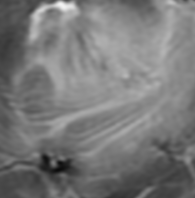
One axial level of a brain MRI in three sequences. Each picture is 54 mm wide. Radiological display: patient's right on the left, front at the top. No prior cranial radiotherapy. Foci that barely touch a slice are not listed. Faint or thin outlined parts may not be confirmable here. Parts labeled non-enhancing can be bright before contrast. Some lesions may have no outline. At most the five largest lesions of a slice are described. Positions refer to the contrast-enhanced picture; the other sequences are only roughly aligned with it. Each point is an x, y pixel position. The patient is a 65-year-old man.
T2-weighted image.
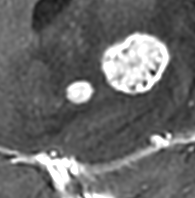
Post-contrast T1-weighted image.
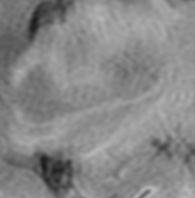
T2 FLAIR image.
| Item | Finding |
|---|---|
| Lesion 1 | enhancing metastasis in the cerebellum near the midline, 9 × 8 mm, edema 59 × 34 mm; (78, 92) |
| Lesion 2 | enhancing mass in the left cerebellar hemisphere, 20 × 18 mm, shared edema; (135, 65) |